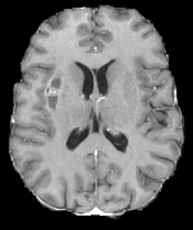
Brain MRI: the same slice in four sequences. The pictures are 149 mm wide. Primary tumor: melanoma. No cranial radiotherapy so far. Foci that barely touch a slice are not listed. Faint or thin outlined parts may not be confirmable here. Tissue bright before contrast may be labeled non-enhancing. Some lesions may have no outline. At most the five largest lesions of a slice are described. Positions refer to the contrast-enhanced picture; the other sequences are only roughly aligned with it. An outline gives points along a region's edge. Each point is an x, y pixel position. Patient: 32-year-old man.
Contrast-enhanced T1-weighted image.
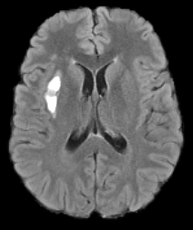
T2 FLAIR image.
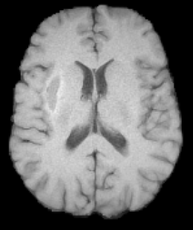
Unenhanced T1-weighted image.
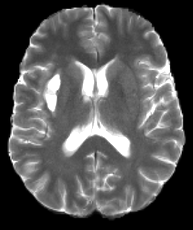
T2-weighted image.
A lesion, 29 × 14 mm, lies in the right cerebral hemisphere. Bright T2/FLAIR signal (edema) of 9 × 7 mm is outlined beside it. Location in the picture: outline 55,75 58,75 61,79 60,80 61,83 62,84 64,83 64,86 59,92 59,103 57,100 56,102 56,105 58,106 53,112 46,106 44,91 49,79.